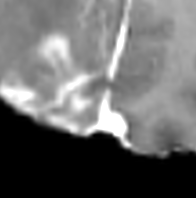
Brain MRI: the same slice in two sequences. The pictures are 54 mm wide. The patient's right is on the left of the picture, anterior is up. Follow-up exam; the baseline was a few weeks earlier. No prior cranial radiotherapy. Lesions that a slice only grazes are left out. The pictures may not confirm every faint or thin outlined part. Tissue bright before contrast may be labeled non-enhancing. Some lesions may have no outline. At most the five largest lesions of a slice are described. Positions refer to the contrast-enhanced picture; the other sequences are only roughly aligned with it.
T1-weighted post-gadolinium image.
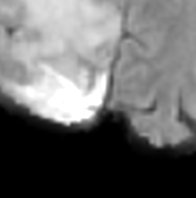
T2 FLAIR image.
{"cavity": "in the right parieto-occipital region, 5 mm, edema 40 × 37 mm", "lesion 1": "enhancing tissue at the cavity margin in the right parieto-occipital region, 27 mm long and up to 10 mm thick in the part shown, within the edema around the cavity"}